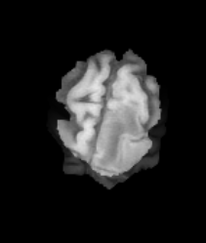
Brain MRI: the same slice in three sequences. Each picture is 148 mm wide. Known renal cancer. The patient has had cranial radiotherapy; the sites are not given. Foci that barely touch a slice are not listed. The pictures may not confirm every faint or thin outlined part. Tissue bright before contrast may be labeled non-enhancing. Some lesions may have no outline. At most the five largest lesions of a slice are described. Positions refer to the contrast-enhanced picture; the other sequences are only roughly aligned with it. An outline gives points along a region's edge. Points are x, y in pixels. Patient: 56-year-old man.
Unenhanced T1-weighted image.
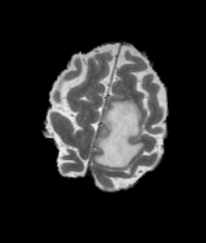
T2-weighted image.
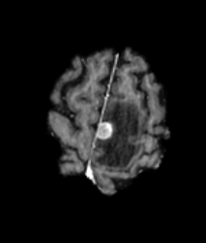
T1-weighted post-gadolinium image.
There is a metastasis in the left frontal lobe, measuring 15 × 11 mm. Surrounding edema measures 51 × 30 mm on this slice. Position: outline 104,121 109,121 113,124 113,134 111,135 110,140 102,141 98,138 97,133 100,123.